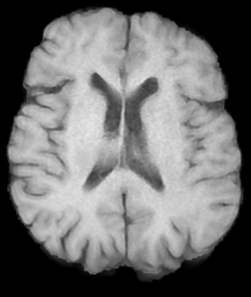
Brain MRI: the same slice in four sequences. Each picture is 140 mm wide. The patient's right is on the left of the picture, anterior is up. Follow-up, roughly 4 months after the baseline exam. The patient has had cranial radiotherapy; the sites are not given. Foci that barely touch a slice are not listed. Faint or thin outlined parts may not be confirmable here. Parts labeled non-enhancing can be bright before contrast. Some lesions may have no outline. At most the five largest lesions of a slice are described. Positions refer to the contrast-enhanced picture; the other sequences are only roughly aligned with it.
Pre-contrast T1-weighted image.
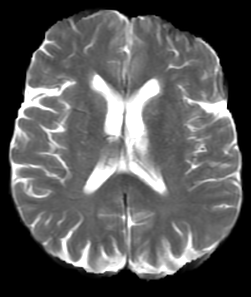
T2-weighted image.
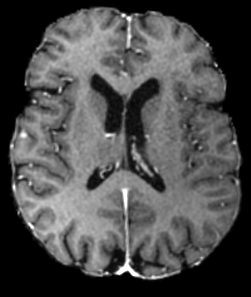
Post-contrast T1-weighted image.
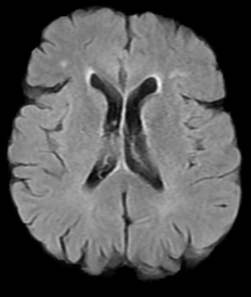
FLAIR image.
There is an enhancing metastasis in the right frontoparietal region, measuring 5 × 5 mm.